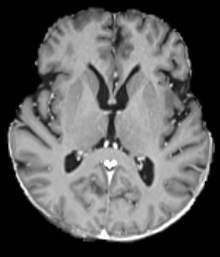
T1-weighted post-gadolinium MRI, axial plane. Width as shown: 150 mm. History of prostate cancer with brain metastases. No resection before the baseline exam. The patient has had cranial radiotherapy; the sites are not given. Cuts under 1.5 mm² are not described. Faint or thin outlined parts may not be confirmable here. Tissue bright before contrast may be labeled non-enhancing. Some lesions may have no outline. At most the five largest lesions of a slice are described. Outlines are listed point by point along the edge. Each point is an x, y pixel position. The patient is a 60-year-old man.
Two lesions are outlined on this slice. There is a thin, surface-based enhancing metastasis over the right cerebral hemisphere, measuring 96 mm long and up to 6 mm thick. It is faint on this slice. In the picture: outline (8, 127) (11, 128) (11, 145) (13, 146) (15, 163) (18, 172) (24, 179) (24, 184) (32, 197) (48, 213) (50, 218) (60, 223) (65, 223) (73, 229) (89, 233) (90, 241) (83, 241) (81, 237) (75, 237) (58, 228) (49, 222) (47, 217) (45, 218) (43, 212) (32, 205) (31, 201) (25, 195) (24, 190) (20, 187) (20, 183) (15, 178) (13, 160) (10, 158) (10, 153) (8, 151). A plaque-like enhancing deposit over the left cerebral hemisphere measures 99 mm long and up to 6 mm thick. Position: outline (210, 136) (213, 138) (213, 142) (215, 143) (215, 152) (212, 155) (212, 162) (210, 163) (208, 180) (205, 182) (202, 191) (199, 193) (198, 197) (189, 210) (170, 226) (151, 236) (133, 241) (111, 240) (114, 237) (135, 237) (156, 229) (159, 226) (163, 225) (171, 216) (179, 212) (187, 204) (196, 185) (198, 184) (200, 172) (206, 167) (206, 162) (208, 161).